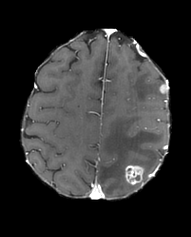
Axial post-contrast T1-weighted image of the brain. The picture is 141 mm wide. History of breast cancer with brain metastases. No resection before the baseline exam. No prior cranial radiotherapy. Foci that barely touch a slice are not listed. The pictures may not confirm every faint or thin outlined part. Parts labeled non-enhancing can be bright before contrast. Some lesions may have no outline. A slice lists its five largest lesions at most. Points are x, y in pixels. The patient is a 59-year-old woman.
- Two lesions are outlined on this slice.
- An enhancing metastasis in the left parietal lobe measures 16 × 16 mm. It is partly non-enhancing. In the picture: (134, 174).
- An enhancing nodule in the left frontal lobe measures 8 × 8 mm. In the picture: (164, 88).